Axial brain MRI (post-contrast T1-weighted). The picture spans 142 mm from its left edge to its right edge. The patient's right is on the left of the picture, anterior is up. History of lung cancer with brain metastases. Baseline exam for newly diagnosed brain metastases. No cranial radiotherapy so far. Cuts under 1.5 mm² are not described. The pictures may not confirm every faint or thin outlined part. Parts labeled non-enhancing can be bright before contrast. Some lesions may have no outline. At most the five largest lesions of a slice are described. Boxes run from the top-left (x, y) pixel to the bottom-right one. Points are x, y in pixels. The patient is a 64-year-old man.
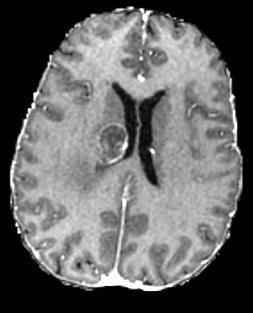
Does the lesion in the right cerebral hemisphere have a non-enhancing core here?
Yes, a non-enhancing core is outlined in it.
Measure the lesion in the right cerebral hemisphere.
About 24 × 19 mm.